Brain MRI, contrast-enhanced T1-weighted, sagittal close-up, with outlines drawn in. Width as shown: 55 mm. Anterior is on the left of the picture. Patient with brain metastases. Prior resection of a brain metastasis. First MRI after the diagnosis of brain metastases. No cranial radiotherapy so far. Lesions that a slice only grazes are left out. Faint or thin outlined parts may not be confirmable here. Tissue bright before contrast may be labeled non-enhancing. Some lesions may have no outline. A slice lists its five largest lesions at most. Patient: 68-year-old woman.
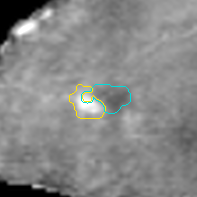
Yellow: tumor; cyan: surgical cavity.
Findings: Postoperative cavity in the right frontal lobe, 14 × 8 mm. Enhancing tissue at the cavity margin, 11 × 8 mm, lies in the right cerebral hemisphere.